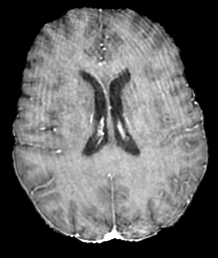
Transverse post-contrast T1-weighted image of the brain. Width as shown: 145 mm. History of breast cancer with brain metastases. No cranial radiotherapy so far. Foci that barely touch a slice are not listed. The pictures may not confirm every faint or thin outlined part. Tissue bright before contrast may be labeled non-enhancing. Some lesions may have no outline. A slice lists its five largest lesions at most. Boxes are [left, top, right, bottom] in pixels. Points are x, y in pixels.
A poorly enhancing lesion, 5 mm, lies at the surface of the right temporoparietal region. Position: box [20, 180, 24, 186]. There is a plaque-like enhancing deposit over the right parieto-occipital region, measuring 34 mm long and up to 3 mm thick. Position: (51, 225). Over the left parieto-occipital region there is a sheet-like enhancing lesion, 7 × 2 mm. It barely stands out from the surrounding brain here. Location in the picture: (154, 233).